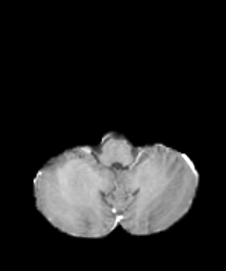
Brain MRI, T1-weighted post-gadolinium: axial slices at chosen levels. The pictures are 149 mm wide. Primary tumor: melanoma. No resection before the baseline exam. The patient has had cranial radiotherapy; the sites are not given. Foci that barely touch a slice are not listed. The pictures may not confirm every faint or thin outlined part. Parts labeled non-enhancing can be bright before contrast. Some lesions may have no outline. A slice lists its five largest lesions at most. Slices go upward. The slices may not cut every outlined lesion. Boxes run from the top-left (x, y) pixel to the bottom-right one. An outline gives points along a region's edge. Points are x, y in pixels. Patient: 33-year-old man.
Slice 1: No metastasis recorded here.
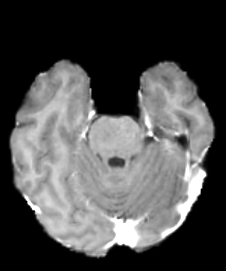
Slice 2: No metastasis recorded here.
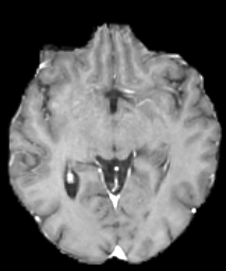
Slice 3: Metastasis in the right cerebral hemisphere, 8 × 5 mm, outline 52,102 63,103 63,109 58,110 54,106 52,106.
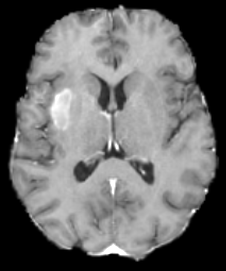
Slice 4: Lesion in the right cerebral hemisphere, 29 × 15 mm, outline 64,88 70,88 73,91 74,100 71,105 70,124 66,131 61,131 57,130 53,124 52,117 50,116 50,106 52,105 56,93.
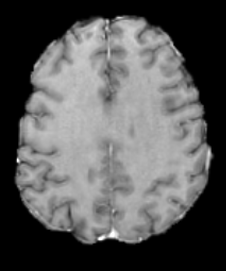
Slice 5: No metastasis is outlined at this level.
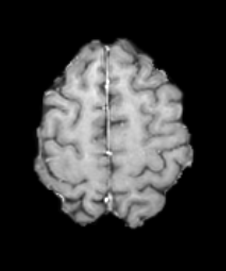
Slice 6: No metastasis is outlined at this level.
{"metastasis": "single, 29 × 15 mm in the right cerebral hemisphere, 5.0 mL"}